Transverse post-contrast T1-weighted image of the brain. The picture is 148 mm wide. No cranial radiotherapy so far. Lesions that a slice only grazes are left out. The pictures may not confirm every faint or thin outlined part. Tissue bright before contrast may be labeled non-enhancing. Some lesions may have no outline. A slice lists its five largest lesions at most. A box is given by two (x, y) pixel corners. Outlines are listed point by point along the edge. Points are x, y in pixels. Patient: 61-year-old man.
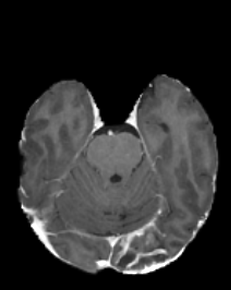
Postoperative cavity near the tentorium on the left, 33 × 27 mm. Position: box (118, 227)-(167, 270). Enhancement along the surgical cavity near the tentorium on the left measures 26 mm long and up to 7 mm thick. Position: outline (143, 231) (141, 235) (136, 235) (131, 241) (131, 246) (135, 248) (135, 251) (136, 252) (141, 251) (135, 255) (134, 252) (129, 252) (126, 249) (121, 253) (118, 262) (115, 262) (118, 255) (118, 252) (121, 250) (120, 246) (121, 237) (124, 234). Enhancement along the surgical cavity on the left measures 9 × 3 mm. In the picture: box (145, 263)-(157, 271). Enhancement along the surgical cavity, 5 mm, lies near the tentorium on the left. Position: outline (161, 249) (165, 249) (165, 250) (167, 251) (167, 254) (165, 254) (165, 252) (164, 251) (162, 251).